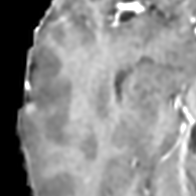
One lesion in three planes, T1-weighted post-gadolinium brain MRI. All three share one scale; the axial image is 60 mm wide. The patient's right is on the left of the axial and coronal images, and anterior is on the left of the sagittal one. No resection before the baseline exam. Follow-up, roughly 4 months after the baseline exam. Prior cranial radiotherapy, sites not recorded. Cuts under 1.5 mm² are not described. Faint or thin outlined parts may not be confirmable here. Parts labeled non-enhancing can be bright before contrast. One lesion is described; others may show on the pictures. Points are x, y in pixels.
Axial: 5 × 4 mm, (29, 108).
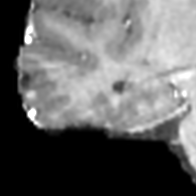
Coronal: 4 mm, (29, 94).
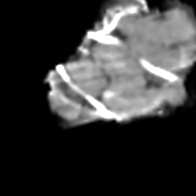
Sagittal: 4 mm, (107, 94).
There is an enhancing lesion in the right temporal lobe. Overall size: 5 × 4 mm axially, 3 mm craniocaudally; volume 0.03 mL.